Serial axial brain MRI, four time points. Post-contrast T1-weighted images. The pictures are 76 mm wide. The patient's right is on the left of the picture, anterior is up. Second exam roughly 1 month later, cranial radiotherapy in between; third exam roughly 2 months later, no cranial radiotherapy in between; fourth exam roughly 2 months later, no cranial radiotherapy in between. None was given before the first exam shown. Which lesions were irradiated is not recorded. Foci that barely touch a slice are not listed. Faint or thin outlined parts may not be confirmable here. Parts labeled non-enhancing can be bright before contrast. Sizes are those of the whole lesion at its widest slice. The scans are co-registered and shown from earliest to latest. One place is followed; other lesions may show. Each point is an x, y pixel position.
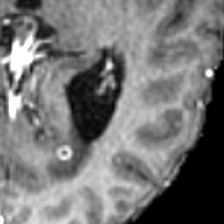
First exam: 6 × 6 mm, 0.10 mL, (64, 152).
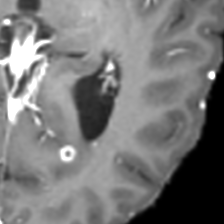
Second exam: 7 × 7 mm, 0.12 mL, (66, 153).
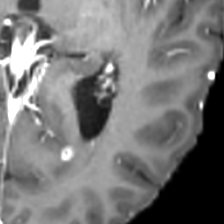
Third exam: 6 × 5 mm, 0.07 mL, (67, 152).
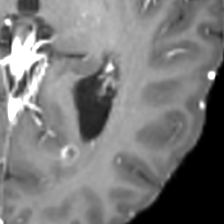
Fourth exam: 8 × 7 mm, 0.15 mL, faint, (70, 154).
The images follow a metastasis in the left occipital lobe. On the second exam, it measures 7 mm against 6 mm before (volume 0.10 to 0.12 mL). On the third exam, it measures 6 mm against 7 mm before (volume 0.12 to 0.07 mL). On the fourth exam, it measures 8 mm, previously 6 mm (volume 0.07 to 0.15 mL).